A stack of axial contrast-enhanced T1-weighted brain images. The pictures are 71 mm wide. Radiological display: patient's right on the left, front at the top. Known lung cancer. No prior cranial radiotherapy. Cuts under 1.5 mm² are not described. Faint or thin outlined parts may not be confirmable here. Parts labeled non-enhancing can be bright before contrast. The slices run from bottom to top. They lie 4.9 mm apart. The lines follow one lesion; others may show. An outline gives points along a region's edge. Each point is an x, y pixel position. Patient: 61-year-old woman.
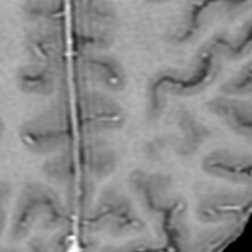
Slice 1: the lesion has no outline here.
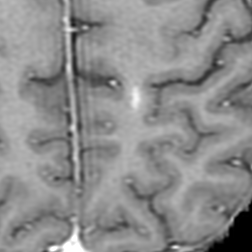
Slice 2: 10 × 6 mm, with a part labeled non-enhancing, outline (134, 85) (142, 91) (143, 100) (137, 117) (128, 120) (122, 106) (127, 99) (128, 88).
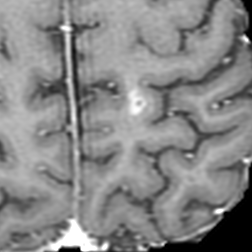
Slice 3: 10 × 7 mm, with a part labeled non-enhancing, outline (134, 87) (148, 98) (148, 108) (127, 124) (124, 94).
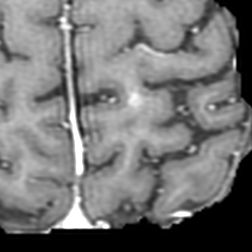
Slice 4: 7 × 5 mm, outline (133, 90) (146, 101) (129, 114) (126, 98).
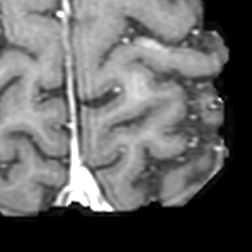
Slice 5: 12 × 6 mm, with a part labeled non-enhancing, outline (135, 71) (142, 71) (147, 78) (147, 95) (142, 102) (134, 99) (134, 106) (128, 110) (122, 99) (132, 88) (132, 75).
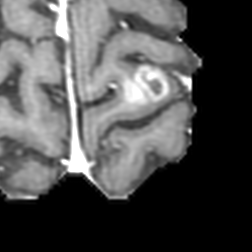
Slice 6: 16 × 12 mm, with a part labeled non-enhancing, outline (142, 63) (159, 66) (172, 82) (172, 92) (159, 103) (121, 108) (118, 91) (123, 81).
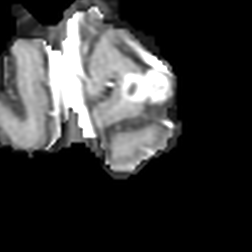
Slice 7: 14 × 10 mm, outline (148, 70) (159, 70) (167, 77) (171, 83) (167, 100) (125, 101) (121, 95) (125, 74).
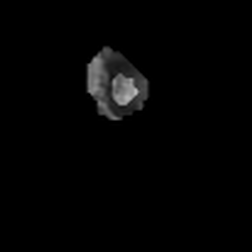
Slice 8: the lesion has no outline here.
There is an enhancing lesion in the left frontoparietal region. Overall size: 16 × 12 mm axially, 33 mm craniocaudally; volume 1.8 mL. The part labeled non-enhancing makes up 25% of its volume.